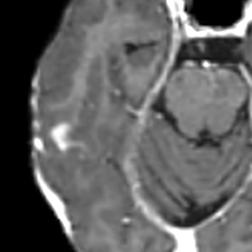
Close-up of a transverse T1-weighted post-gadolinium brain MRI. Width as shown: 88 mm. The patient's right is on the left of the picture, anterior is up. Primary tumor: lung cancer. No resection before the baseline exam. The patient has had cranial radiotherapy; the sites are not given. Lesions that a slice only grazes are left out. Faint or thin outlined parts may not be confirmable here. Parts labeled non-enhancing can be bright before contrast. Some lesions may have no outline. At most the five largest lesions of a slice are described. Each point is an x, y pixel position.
Findings: A resection cavity of 11 × 9 mm lies in the right temporal lobe. Position: (68, 142). There is enhancement along the surgical cavity in the right temporal lobe, measuring 7 × 4 mm. In the picture: (53, 135).
Impression: Enhancing tissue at the cavity margin in the right temporal lobe.